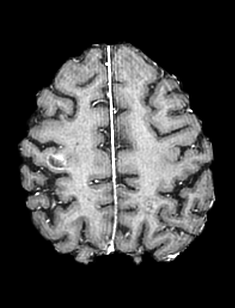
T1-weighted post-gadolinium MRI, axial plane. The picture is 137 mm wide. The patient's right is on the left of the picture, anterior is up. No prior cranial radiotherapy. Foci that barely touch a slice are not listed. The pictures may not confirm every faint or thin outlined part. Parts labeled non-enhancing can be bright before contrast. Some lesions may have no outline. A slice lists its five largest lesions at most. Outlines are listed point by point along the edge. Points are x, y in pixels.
In the right frontoparietal region there is a metastatic lesion, 14 × 11 mm. It is ring-enhancing. Position: outline (51, 153) (63, 153) (64, 156) (67, 158) (67, 166) (63, 171) (55, 171) (50, 169) (45, 162) (45, 158). There is a lesion in the left parietal lobe, measuring 8 × 8 mm. It barely stands out from the surrounding brain here. Location in the picture: outline (147, 201) (156, 201) (158, 205) (157, 210) (153, 213) (146, 210).